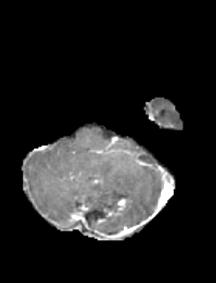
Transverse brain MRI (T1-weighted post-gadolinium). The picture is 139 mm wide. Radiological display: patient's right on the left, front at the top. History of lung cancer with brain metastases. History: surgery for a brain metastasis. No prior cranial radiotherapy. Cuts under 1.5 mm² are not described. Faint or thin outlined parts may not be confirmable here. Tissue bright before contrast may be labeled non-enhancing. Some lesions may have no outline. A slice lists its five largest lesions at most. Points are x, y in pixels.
There is a surgical cavity in the left cerebellar hemisphere, 30 × 17 mm on this slice. Position: (101, 214). There is enhancing tissue at the cavity margin in the cerebellum near the midline, measuring 6 × 4 mm. In the picture: (83, 207). Enhancing tissue at the cavity margin in the left medial cerebellum measures 8 × 8 mm. It is faint on this slice. Location in the picture: (96, 182). Enhancing tissue at the cavity margin in the left cerebellar hemisphere measures 12 × 4 mm in two parts. In the picture: parts at (109, 201) and (119, 199).